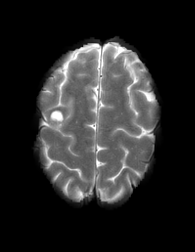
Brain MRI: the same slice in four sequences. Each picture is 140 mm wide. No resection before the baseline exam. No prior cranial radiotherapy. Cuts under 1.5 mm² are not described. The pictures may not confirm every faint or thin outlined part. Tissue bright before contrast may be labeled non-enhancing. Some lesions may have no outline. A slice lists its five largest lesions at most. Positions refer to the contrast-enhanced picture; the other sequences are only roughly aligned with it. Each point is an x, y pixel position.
T2-weighted image.
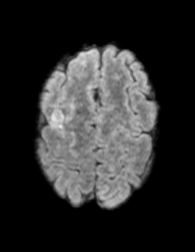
T2 FLAIR image.
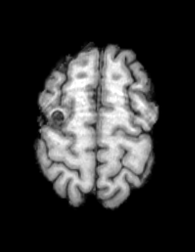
Unenhanced T1-weighted image.
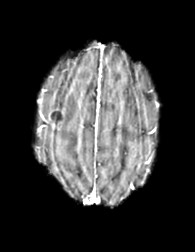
Contrast-enhanced T1-weighted image.
Findings: In the right frontal lobe there is a centrally non-enhancing metastasis, 15 × 13 mm. It enhances as a rim around a non-enhancing center. T2/FLAIR-bright signal of 7 × 4 mm, in keeping with edema, is outlined beside it. Location in the picture: (55, 116).
Impression: Ring-enhancing metastasis in the right frontal lobe.